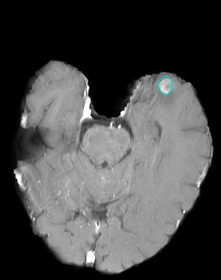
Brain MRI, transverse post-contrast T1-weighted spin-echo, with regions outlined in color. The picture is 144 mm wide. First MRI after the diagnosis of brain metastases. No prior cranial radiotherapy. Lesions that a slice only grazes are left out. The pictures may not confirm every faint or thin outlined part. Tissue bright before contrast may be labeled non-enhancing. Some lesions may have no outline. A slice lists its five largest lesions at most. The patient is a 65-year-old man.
Cyan: tumor.
A metastatic lesion in the left temporal lobe measures 11 × 9 mm.